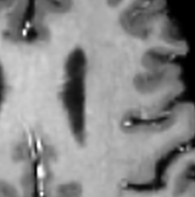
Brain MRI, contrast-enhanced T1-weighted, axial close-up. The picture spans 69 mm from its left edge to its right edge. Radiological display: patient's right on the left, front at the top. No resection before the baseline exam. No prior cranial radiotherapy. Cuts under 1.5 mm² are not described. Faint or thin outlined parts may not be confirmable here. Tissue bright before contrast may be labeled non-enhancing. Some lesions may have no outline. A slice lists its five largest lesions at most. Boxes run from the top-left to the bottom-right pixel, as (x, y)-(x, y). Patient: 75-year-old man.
- There is a lesion in the left frontal lobe, measuring 4 mm. Its enhancement is faint at this level. Position: box (141, 109)-(147, 120).